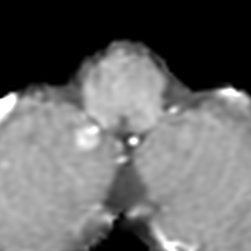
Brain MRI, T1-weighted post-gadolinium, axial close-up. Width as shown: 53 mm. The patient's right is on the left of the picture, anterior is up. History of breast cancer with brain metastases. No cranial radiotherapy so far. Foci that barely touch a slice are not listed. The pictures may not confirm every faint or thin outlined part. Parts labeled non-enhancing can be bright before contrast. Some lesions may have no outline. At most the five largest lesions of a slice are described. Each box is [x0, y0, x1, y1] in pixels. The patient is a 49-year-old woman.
- There is an enhancing metastasis in the right posterior fossa, measuring 7 × 6 mm. In the picture: box [75, 125, 99, 153].